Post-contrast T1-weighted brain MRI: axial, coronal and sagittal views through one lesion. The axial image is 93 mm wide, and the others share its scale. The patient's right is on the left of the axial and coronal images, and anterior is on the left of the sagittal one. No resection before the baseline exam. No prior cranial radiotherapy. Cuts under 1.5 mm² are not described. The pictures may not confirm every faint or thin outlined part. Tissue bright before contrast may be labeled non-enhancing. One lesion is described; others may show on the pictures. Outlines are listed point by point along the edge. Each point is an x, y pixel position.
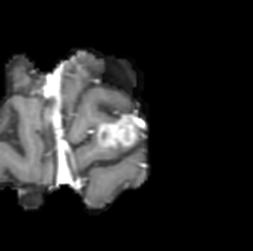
Axial: 18 × 12 mm, outline 122,117 132,121 144,136 138,138 130,148 122,148 119,144 117,148 99,148 96,142 98,126 105,121 116,121.
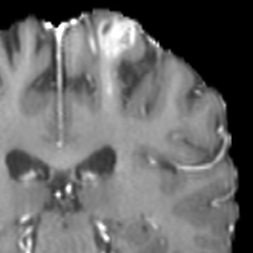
Coronal: 18 × 15 mm, outline 112,15 137,21 144,33 132,49 116,57 107,57 98,48 96,26 100,20.
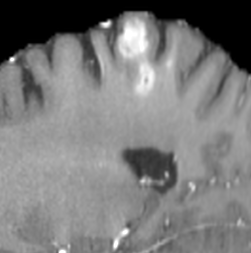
Sagittal: 17 × 14 mm, outline 133,15 146,17 150,48 145,55 124,57 117,51 117,37 125,17.
{"lesion": "enhancing lesion in the left frontoparietal region", "size": "18 × 12 mm axial, 15 mm high, 1.6 mL", "non-enhancing core": "7%"}